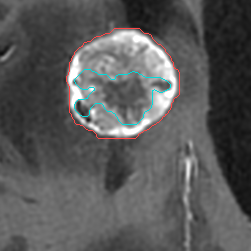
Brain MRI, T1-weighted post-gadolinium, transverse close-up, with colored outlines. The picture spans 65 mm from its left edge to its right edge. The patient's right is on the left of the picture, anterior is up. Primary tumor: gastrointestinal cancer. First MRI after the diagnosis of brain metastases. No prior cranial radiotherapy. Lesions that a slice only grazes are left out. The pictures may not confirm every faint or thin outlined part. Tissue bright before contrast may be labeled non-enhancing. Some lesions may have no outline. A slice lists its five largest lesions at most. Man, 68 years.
Red: tumor; cyan: non-enhancing core.
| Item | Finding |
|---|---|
| Lesion 1 | enhancing mass in the right cerebral hemisphere, 30 × 29 mm, rim-enhancing |